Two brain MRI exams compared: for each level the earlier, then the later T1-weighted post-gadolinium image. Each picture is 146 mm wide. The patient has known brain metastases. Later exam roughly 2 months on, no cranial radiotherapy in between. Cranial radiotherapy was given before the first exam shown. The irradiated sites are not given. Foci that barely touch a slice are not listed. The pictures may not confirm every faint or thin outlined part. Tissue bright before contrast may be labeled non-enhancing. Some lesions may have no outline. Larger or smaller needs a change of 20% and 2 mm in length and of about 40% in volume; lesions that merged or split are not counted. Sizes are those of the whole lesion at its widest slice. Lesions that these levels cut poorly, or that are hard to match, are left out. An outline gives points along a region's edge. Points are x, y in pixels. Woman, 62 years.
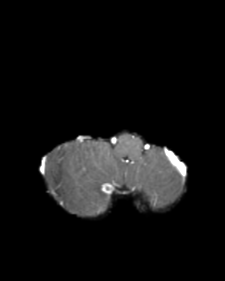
Level 1, earlier: lesion in the right cerebellar hemisphere, 10 mm.
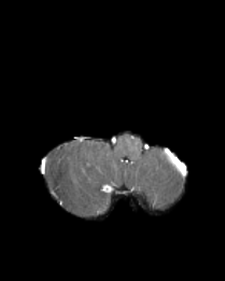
Level 1, later: the lesion in the right cerebellar hemisphere measures 9 mm against 10 mm before (volume 0.21 to 0.15 mL).
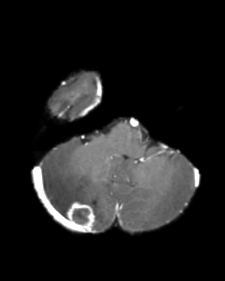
Level 2, earlier: lesion in the right cerebellar hemisphere, 21 mm.
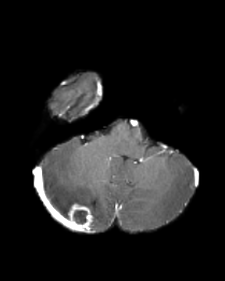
Level 2, later: the lesion in the right cerebellar hemisphere measures 20 mm against 21 mm before (volume 3.0 to 2.4 mL).
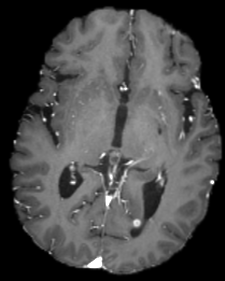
Level 3, earlier: lesion in the left occipital lobe, 7 mm, outline 135,218 139,218 141,220 141,225 139,226 138,228 135,228 132,225 131,225 131,220.
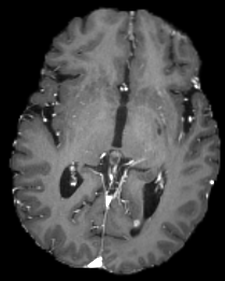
Level 3, later: the lesion in the left occipital lobe measures 6 mm, previously 7 mm (volume 0.12 to 0.07 mL), outline 136,217 141,219 139,227 132,225.
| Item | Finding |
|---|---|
| Lesions described | 3 |